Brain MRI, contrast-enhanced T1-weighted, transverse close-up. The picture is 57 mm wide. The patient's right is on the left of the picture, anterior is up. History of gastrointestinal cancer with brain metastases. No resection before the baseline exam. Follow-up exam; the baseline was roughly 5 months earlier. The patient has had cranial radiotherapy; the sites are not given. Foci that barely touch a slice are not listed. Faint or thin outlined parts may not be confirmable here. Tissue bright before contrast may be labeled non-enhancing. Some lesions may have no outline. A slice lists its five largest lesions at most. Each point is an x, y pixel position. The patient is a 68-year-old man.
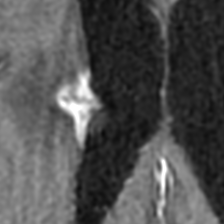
- There is an enhancing mass in the right cerebral hemisphere, measuring 20 × 12 mm. Position: (78, 99).